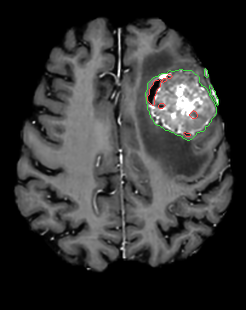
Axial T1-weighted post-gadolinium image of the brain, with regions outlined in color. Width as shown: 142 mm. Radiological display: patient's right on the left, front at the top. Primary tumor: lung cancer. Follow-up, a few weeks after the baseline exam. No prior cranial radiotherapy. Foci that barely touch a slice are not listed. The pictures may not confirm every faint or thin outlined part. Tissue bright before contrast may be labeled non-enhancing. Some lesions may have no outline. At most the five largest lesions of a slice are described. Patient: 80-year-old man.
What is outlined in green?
In the left frontal lobe there is a metastasis, 43 × 42 mm in three parts. It is partly non-enhancing.
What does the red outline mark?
The non-enhancing core, 15 × 5 mm.